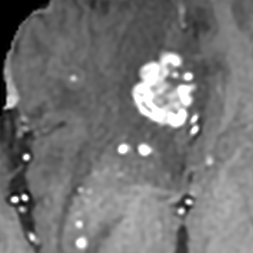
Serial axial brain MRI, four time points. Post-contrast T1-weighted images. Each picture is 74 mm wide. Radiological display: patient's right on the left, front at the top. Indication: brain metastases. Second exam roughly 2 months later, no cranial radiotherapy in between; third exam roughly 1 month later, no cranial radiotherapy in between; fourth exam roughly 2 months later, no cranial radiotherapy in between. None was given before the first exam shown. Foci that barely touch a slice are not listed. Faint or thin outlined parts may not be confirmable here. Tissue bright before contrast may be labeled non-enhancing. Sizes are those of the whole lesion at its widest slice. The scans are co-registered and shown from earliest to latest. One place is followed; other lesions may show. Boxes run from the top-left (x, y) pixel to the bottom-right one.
First exam: 4 mm, 0.02 mL, box (118, 145) to (128, 154).
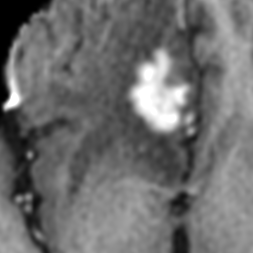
Second exam: no lesion outlined at this place.
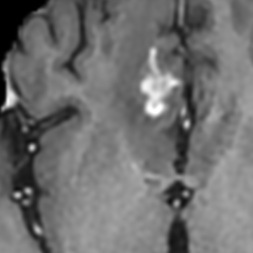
Third exam: no lesion outlined at this place.
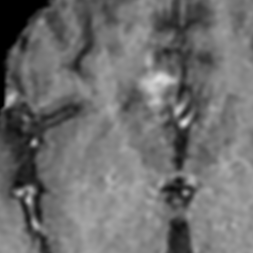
Fourth exam: no lesion outlined at this place.
Target: a lesion in the right deep gray matter. On the second exam, it is not outlined any more (4 mm before). On the third exam, it still has no outline. On the fourth exam, it still has no outline.